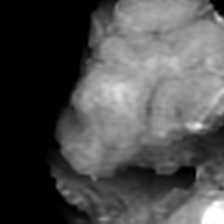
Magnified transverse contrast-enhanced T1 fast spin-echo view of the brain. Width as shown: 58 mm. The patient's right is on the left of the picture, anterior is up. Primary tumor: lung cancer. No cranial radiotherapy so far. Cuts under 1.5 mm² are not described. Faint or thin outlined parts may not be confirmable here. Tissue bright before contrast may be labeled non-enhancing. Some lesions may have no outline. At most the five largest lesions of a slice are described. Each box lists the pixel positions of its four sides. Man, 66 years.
A metastatic lesion in the right temporal lobe measures 26 × 16 mm. Position: box left=58, top=77, right=137, bottom=161. There is a metastatic lesion near the tentorium on the right, measuring 9 × 6 mm in the part shown. It has a part labeled non-enhancing. Location in the picture: box left=201, top=199, right=223, bottom=223.